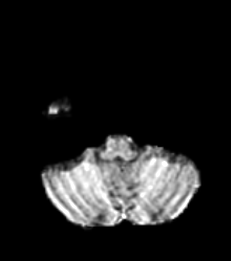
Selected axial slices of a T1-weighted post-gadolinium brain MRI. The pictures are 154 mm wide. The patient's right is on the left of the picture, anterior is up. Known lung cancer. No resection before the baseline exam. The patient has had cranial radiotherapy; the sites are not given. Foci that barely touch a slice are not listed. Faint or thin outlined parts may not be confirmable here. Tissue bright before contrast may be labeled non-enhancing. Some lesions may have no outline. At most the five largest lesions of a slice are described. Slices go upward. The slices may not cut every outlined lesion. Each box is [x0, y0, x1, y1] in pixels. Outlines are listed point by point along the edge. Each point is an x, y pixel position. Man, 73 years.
Slice 1: No metastasis recorded here.
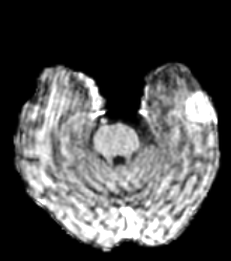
Slice 2: No metastasis recorded here.
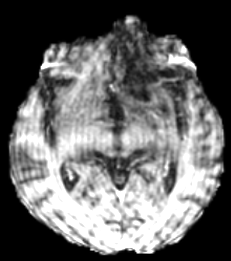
Slice 3: No metastasis recorded here.
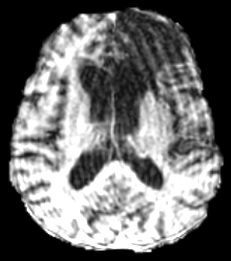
Slice 4: No lesion marked on this slice.
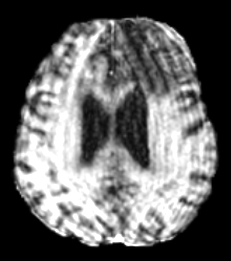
Slice 5: Thin, surface-based enhancing metastasis over the left frontal region, 40 mm long and up to 4 mm thick.
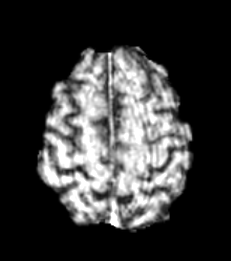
Slice 6: No metastasis is outlined at this level.
A single metastasis is outlined over the left frontal region: 40 × 7 mm, 1.8 mL.